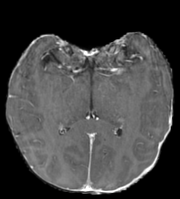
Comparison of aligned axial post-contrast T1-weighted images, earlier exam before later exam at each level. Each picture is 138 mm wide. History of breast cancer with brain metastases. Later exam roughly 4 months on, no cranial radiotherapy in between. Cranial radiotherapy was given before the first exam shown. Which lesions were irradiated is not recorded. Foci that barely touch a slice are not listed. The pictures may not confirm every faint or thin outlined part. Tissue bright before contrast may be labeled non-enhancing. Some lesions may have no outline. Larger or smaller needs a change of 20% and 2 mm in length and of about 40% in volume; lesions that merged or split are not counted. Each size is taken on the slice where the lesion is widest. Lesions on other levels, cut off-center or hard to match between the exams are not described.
Level 1, earlier: lesion over the right cerebral hemisphere, 136 mm; lesion over the paramedian frontal region, 15 mm.
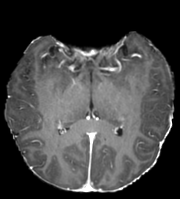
Level 1, later: the lesion over the right cerebral hemisphere has a volume of 7.3 mL, previously 21 mL; the lesion over the paramedian frontal region measures 19 mm against 15 mm before (volume 0.21 to 0.24 mL).
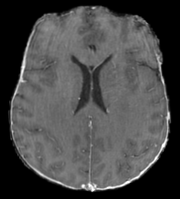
Level 2, earlier: lesion over the left cerebral hemisphere, 119 mm; lesion over the right cerebral hemisphere, 136 mm.
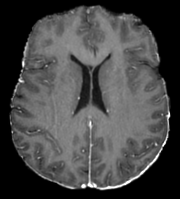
Level 2, later: the lesion over the left cerebral hemisphere measures 112 mm, previously 119 mm (volume 27 to 15 mL); the lesion over the right cerebral hemisphere has a volume of 7.3 mL, previously 21 mL.
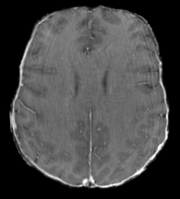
Level 3, earlier: lesion over the left cerebral hemisphere, 119 mm; lesion over the right cerebral hemisphere, 136 mm.
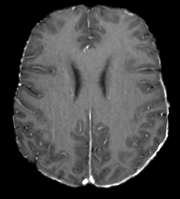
Level 3, later: the lesion over the left cerebral hemisphere measures 112 mm against 119 mm before (volume 27 to 15 mL); the lesion over the right cerebral hemisphere has a volume of 7.3 mL, previously 21 mL.
- Outlined metastases on the whole exam: three earlier, four now.
- Their total volume went from 49 to 22 mL.